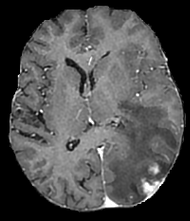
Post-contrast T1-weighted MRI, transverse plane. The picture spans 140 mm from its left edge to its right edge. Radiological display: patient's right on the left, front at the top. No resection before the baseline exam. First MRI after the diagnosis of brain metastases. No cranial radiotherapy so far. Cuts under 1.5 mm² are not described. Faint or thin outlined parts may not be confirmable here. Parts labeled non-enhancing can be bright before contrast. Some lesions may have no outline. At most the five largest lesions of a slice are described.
An enhancing lesion, 43 × 24 mm in two parts, lies in the left parieto-occipital region. A small part of it does not enhance.